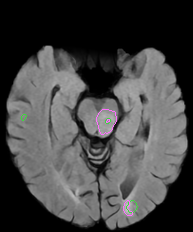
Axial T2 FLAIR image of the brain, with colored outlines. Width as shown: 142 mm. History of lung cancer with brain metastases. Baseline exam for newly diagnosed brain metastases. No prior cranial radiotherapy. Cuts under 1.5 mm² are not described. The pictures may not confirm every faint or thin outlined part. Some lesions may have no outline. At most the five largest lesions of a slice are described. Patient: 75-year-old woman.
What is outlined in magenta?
Edema, covering 2.2 cm² of this slice.
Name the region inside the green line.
A metastasis in the right temporal lobe measures 4 mm. A metastasis in the brainstem measures 4 mm. A metastasis, 9 × 7 mm, lies in the left occipital lobe.